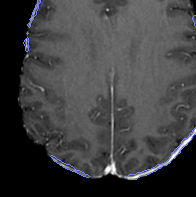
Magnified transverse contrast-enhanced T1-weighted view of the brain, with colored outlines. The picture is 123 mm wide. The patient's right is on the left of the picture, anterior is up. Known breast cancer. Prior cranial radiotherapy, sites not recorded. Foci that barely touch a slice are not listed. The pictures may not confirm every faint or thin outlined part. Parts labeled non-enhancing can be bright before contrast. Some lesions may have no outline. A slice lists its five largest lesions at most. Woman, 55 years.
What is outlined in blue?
Over the right frontotemporal region there is a thin, surface-based enhancing metastasis, 33 mm from end to end in four parts in the part shown. There is a plaque-like enhancing deposit over the right parieto-occipital region, measuring 27 mm long and up to 3 mm thick. There is a thin, surface-based enhancing metastasis over the left cerebral hemisphere, measuring 110 mm from end to end in two parts in the part shown.